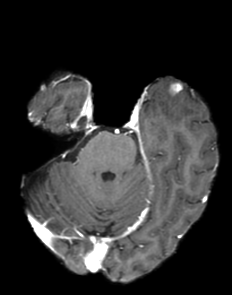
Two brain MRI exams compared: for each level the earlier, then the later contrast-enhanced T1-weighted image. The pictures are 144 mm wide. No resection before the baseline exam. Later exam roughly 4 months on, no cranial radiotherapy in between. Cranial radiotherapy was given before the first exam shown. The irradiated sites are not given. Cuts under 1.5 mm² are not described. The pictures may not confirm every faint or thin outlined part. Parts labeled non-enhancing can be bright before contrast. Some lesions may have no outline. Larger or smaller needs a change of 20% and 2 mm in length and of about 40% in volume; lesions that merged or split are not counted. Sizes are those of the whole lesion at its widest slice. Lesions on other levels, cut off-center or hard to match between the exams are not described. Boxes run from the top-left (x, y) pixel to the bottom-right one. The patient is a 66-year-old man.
Level 1, earlier: lesion in the left temporal lobe, 12 mm, box (170, 82) to (183, 95).
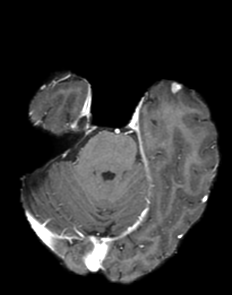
Level 1, later: the lesion in the left temporal lobe is smaller: 9 mm, previously 12 mm (volume 0.39 to 0.21 mL), box (171, 81) to (184, 95).
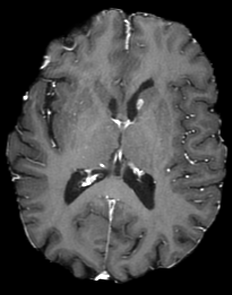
Level 2, earlier: lesion in the left deep gray matter, 8 mm, box (137, 98) to (145, 110).
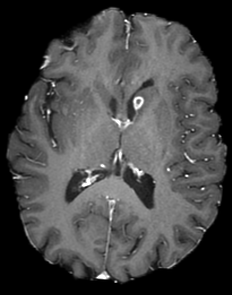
Level 2, later: the lesion in the left deep gray matter increased from 8 to 11 mm, box (133, 96) to (145, 112).
Findings: Outlined metastases on the whole exam: two earlier, two now. Their total volume went from 0.50 to 0.49 mL. Among the lesions described: one larger and one smaller.
Impression: Mixed change: larger lesions beside smaller ones.